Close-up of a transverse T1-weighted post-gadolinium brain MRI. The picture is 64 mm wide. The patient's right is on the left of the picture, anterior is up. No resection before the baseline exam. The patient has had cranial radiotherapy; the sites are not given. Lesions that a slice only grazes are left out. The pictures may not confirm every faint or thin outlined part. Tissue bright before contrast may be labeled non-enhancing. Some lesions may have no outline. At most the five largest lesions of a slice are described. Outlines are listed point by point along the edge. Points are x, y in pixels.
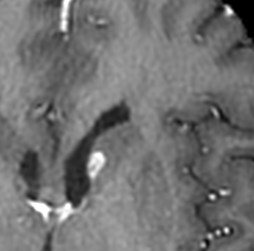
- There is an enhancing metastasis in the left deep gray matter, measuring 8 × 5 mm. In the picture: outline (93, 151) (101, 151) (107, 158) (107, 166) (95, 180) (87, 176) (87, 158).